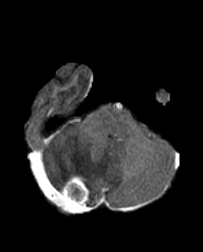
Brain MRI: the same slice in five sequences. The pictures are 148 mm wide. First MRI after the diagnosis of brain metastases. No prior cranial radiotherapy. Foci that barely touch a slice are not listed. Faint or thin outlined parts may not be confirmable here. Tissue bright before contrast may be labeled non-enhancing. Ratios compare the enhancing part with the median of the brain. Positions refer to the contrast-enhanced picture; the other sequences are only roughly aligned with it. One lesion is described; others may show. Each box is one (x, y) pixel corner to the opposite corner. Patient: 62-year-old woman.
Contrast-enhanced T1-weighted image.
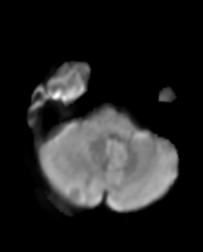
Diffusion-weighted image.
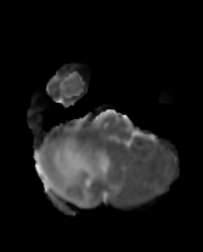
ADC map.
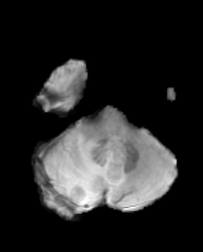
Susceptibility-weighted image.
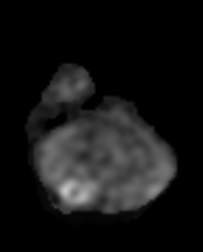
Arterial spin labeling perfusion image.
- There is a metastasis in the right cerebellar hemisphere, measuring 26 × 21 mm. It enhances as a rim around a non-enhancing center. Position: box (61, 174) to (89, 208).
- The ADC of the enhancing part is about 1.4 times that of brain.
- There is no marked susceptibility signal loss in it.
- The ASL signal of the enhancing part is about 1.3 times that of brain.